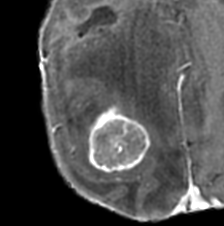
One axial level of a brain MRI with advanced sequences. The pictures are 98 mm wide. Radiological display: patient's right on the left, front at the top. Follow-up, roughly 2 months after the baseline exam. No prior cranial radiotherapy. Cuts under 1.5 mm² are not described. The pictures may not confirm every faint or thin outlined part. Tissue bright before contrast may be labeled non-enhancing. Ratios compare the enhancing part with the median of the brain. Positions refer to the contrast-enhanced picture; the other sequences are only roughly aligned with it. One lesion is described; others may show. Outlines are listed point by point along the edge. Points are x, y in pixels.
Post-contrast T1-weighted image.
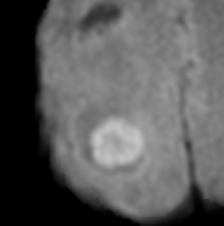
Diffusion-weighted image.
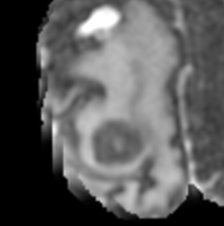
ADC map.
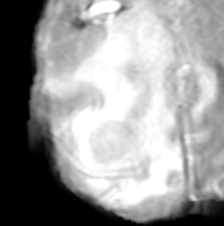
Susceptibility-weighted image.
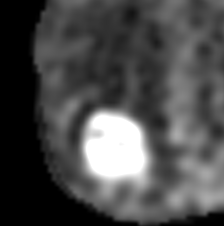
ASL perfusion image.
- An enhancing mass in the right frontoparietal region measures 34 × 29 mm. Position: outline 115,98 127,116 147,127 151,151 137,169 105,177 86,161 86,127.
- The ADC of the enhancing part is about 1.6 times that of brain.
- There is no marked susceptibility signal loss in it.
- The ASL signal of the enhancing part is about 3.4 times that of brain.